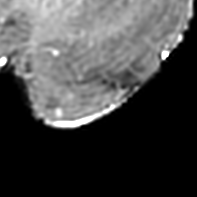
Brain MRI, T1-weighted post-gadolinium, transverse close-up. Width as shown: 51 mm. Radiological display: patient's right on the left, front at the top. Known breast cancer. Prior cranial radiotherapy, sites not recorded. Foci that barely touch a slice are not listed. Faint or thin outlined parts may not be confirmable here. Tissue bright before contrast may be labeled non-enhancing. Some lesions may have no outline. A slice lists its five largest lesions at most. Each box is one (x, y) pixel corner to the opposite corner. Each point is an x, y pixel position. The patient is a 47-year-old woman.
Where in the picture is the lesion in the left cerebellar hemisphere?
Box (54, 109) to (62, 118).
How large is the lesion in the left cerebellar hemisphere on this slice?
About 2 mm.